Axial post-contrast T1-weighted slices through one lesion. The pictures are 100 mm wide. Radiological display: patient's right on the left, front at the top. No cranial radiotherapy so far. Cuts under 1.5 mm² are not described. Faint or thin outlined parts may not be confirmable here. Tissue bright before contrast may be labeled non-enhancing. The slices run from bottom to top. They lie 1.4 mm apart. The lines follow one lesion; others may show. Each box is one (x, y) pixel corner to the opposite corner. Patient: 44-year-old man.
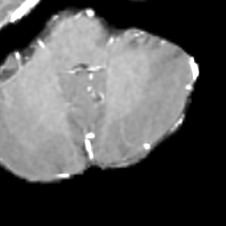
Slice 1: the lesion has no outline here.
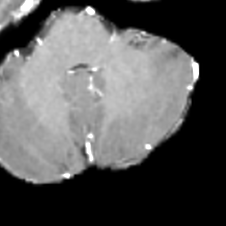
Slice 2: 5 mm, faint, box (147, 126) to (157, 135).
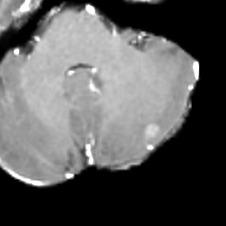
Slice 3: 9 × 7 mm, faint, box (142, 123) to (159, 140).
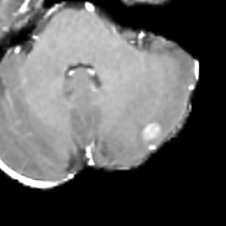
Slice 4: 11 × 9 mm, box (141, 122) to (162, 143).
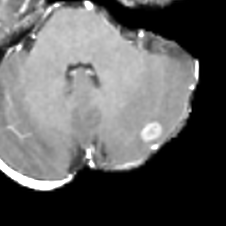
Slice 5: 11 × 9 mm, box (141, 122) to (162, 143).
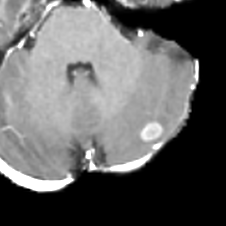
Slice 6: 11 × 9 mm, box (141, 122) to (163, 143).
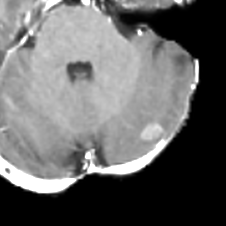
Slice 7: 10 × 6 mm, box (141, 126) to (163, 140).
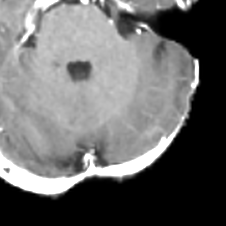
Slice 8: the lesion has no outline here.
- There is a metastasis in the left cerebellar hemisphere.
- Overall size: 11 × 9 mm axially, 8 mm craniocaudally; volume 0.42 mL.